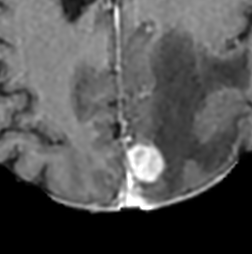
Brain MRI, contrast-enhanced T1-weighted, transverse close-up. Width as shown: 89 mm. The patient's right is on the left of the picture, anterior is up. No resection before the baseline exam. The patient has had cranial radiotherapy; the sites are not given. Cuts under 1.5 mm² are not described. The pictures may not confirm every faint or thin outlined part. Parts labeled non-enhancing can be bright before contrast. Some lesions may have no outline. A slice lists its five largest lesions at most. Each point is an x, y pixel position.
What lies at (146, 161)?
There is a metastatic lesion in the left parietal lobe, measuring 16 × 13 mm.
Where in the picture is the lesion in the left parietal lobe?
(146, 161).